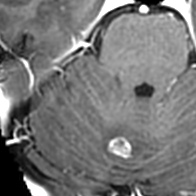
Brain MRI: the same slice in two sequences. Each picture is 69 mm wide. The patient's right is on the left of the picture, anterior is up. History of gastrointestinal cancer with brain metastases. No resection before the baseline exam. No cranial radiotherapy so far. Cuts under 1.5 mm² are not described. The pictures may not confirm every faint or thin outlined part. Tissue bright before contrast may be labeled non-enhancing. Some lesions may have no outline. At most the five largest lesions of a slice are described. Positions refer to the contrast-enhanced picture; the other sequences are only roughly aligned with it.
Contrast-enhanced T1-weighted image.
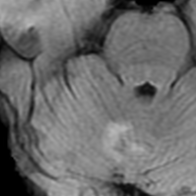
T2 FLAIR image.
- There is an enhancing metastasis in the right medial cerebellum, measuring 10 × 8 mm. Edema of 11 × 8 mm is outlined next to it on this slice.